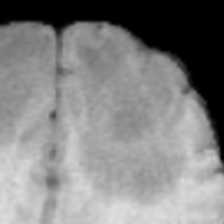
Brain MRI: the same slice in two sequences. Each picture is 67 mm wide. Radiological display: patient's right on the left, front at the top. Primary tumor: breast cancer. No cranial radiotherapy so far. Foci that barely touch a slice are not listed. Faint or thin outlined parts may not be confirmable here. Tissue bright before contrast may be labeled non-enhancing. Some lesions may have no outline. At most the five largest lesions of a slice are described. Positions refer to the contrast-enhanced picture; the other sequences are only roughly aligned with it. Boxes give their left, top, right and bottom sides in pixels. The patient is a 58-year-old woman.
Pre-contrast T1-weighted image.
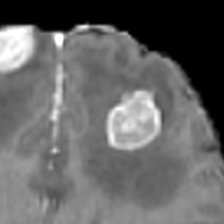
Post-contrast T1-weighted image.
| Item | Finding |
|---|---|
| Lesion 1 | enhancing metastasis in the right frontal lobe, 17 × 13 mm in the part shown; box left=0, top=25, right=37, bottom=75 |
| Lesion 2 | metastasis in the left frontal lobe, 22 × 17 mm; box left=105, top=86, right=162, bottom=150 |